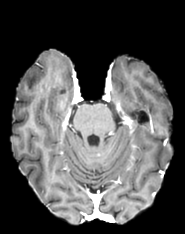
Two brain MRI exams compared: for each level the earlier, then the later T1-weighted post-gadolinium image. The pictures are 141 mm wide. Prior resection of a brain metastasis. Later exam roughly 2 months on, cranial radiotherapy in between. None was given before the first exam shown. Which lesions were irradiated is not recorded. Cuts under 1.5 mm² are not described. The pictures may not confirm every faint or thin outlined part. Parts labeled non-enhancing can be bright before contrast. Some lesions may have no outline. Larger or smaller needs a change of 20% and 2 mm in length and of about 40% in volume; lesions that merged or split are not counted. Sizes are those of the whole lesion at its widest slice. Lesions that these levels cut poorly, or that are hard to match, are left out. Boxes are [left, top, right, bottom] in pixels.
Level 1, earlier: lesion in the cerebellum near the midline, 4 mm, box [97, 153, 101, 157].
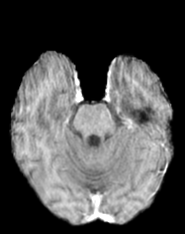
Level 1, later: the lesion in the cerebellum near the midline is no longer outlined (previously 4 mm).
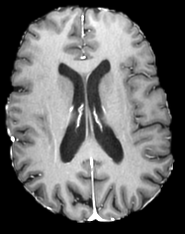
Level 2, earlier: lesion in the right parietal lobe, 3 mm, faint, box [66, 171, 69, 175].
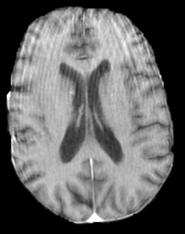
Level 2, later: the lesion in the right parietal lobe is no longer outlined (previously 3 mm).
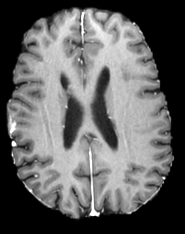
Level 3, earlier: enhancing tissue at the cavity margin over the right parietal region, 8 mm, box [10, 129, 15, 133].
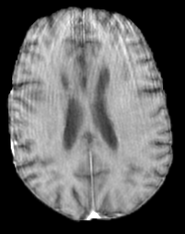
Level 3, later: the enhancing tissue at the cavity margin over the right parietal region is not outlined any more (8 mm before).
Among the lesions described: three no longer outlined.